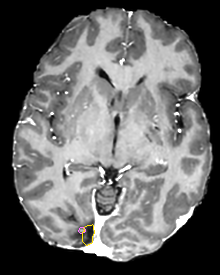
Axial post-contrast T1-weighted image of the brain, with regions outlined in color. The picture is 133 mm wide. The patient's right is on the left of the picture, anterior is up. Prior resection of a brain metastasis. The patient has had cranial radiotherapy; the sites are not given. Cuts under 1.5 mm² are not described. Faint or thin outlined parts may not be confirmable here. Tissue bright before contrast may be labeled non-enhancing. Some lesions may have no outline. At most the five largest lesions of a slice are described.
Magenta: tumor; yellow: surgical cavity.
Postoperative cavity near the tentorium on the right, 13 × 8 mm. There is enhancement along the surgical cavity near the tentorium on the right, measuring 4 mm. Its enhancement is faint at this level.